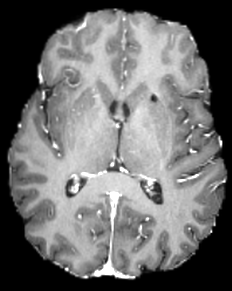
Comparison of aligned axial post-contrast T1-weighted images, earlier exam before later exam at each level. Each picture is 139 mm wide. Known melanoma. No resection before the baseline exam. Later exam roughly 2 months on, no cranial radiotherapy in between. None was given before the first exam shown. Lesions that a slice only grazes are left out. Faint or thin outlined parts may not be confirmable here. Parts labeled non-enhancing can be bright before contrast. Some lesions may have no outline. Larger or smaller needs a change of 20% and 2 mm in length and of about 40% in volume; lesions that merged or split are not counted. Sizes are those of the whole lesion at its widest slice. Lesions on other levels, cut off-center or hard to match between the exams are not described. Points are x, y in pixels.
Level 1, earlier: lesion in the left deep gray matter, 3 mm, (156, 94); lesion in the left fronto-insular region, 2 mm, faint, (174, 84).
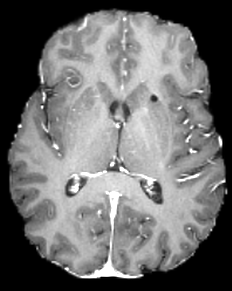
Level 1, later: the lesion in the left deep gray matter is larger: 7 mm, previously 3 mm (volume 0.01 to 0.02 mL), (156, 94); the lesion in the left fronto-insular region is not outlined any more (2 mm before).
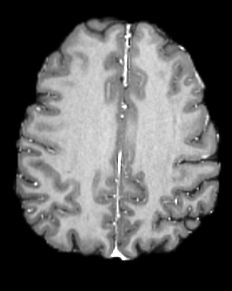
Level 2, earlier: lesion in the left frontoparietal region, 5 mm, (204, 156); lesion in the right frontal lobe, 4 mm, (37, 108).
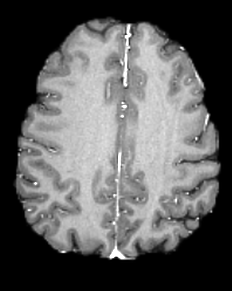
Level 2, later: the lesion in the left frontoparietal region is not outlined any more (5 mm before); the lesion in the right frontal lobe has no outline now; it measured 4 mm.
- Among the lesions described: one larger and three no longer outlined.